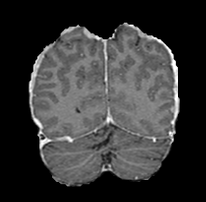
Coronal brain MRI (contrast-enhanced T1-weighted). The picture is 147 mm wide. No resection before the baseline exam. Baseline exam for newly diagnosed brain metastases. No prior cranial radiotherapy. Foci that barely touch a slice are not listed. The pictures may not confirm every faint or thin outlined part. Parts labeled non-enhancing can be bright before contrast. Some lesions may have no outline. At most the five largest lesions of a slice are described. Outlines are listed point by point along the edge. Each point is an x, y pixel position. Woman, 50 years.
{"lesions on this slice": 2, "lesion 1": "thin, surface-based enhancing metastasis over the right parieto-occipital region, 74 mm from end to end in four parts; largest parts at outline (54, 42) (55, 43) (53, 48) (50, 48) (44, 55) (36, 75) (32, 97) (32, 105) (34, 109) (33, 116) (29, 106) (28, 83) (31, 80) (31, 73) (33, 71) (33, 64) (35, 62) (37, 56) (43, 50) (43, 48) and outline (70, 26) (76, 27) (71, 32) (61, 35) (61, 32) (64, 29) and outline (84, 28) (87, 28) (89, 31) (94, 33) (96, 35) (96, 38) (88, 38) (85, 34)", "lesion 2": "sheet-like enhancing lesion over the left cerebral hemisphere, 80 mm long and up to 6 mm thick; outline (125, 23) (138, 27) (148, 35) (152, 35) (161, 39) (174, 54) (174, 59) (178, 67) (179, 97) (179, 114) (176, 118) (174, 125) (171, 124) (171, 121) (174, 119) (174, 114) (171, 112) (171, 107) (175, 104) (175, 94) (173, 91) (175, 77) (173, 68) (171, 66) (171, 56) (163, 44) (155, 39) (148, 41) (146, 38) (140, 37) (136, 30) (131, 27) (128, 27)"}